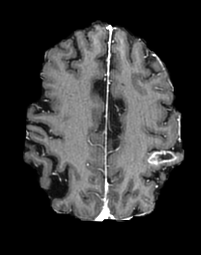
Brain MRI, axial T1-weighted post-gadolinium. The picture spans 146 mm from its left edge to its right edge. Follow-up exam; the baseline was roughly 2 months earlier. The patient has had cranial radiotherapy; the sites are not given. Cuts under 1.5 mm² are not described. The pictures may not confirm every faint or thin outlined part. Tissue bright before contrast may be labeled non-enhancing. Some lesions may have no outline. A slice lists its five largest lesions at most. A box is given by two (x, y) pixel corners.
Findings: There is an enhancing mass in the left frontoparietal region, measuring 23 × 12 mm. It has a non-enhancing center. Position: box (147, 150)-(178, 166).
Impression: Metastasis in the left frontoparietal region.